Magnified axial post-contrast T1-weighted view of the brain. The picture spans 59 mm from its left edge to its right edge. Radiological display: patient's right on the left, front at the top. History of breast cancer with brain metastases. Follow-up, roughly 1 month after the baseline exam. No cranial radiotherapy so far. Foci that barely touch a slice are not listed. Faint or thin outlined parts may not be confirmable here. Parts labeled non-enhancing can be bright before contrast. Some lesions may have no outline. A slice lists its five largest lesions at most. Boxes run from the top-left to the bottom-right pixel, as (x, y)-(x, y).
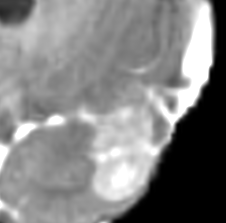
- There is a metastasis near the tentorium on the left, measuring 27 × 23 mm. It is partly non-enhancing. Position: box (70, 104)-(155, 203).